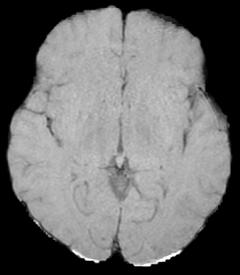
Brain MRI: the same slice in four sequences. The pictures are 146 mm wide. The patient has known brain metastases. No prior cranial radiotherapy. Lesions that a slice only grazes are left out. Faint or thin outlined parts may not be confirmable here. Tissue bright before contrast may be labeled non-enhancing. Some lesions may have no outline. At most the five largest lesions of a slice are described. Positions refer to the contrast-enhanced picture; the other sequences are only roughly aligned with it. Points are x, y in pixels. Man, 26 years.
Unenhanced T1-weighted image.
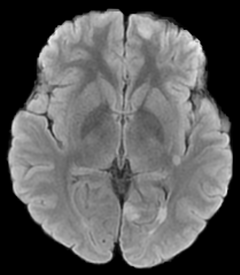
FLAIR image.
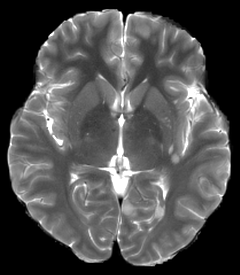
T2-weighted image.
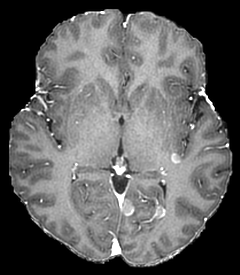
T1-weighted post-gadolinium image.
Three lesions are outlined on this slice. A metastasis, 11 × 8 mm, lies in the left parieto-occipital region. Edema of 7 × 5 mm is outlined next to it on this slice. Position: (128, 208). There is an enhancing nodule in the left parieto-occipital region, measuring 9 × 7 mm. Bright T2/FLAIR signal (edema or treatment change) of 5 × 3 mm is outlined beside it. Location in the picture: (160, 211). An enhancing metastasis, 8 × 6 mm, lies in the left cerebral hemisphere. Location in the picture: (175, 159).